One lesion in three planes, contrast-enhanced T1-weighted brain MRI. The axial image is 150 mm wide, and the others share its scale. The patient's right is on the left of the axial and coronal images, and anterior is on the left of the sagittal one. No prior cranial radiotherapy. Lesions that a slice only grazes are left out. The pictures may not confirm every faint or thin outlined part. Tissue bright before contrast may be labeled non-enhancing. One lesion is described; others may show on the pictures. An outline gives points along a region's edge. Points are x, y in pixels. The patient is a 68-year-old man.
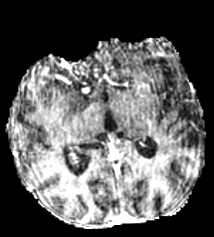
Axial: 11 × 10 mm, outline 141,83 145,83 150,87 150,93 146,94 146,98 140,98 136,93 137,86.
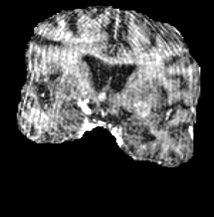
Coronal: 11 × 9 mm, outline 139,102 144,103 147,107 150,108 150,111 146,113 146,116 141,116 137,113 136,105.
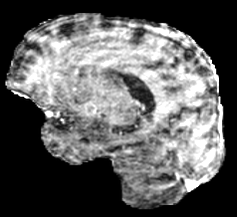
Sagittal: 11 × 10 mm, outline 88,102 93,103 98,108 96,114 93,114 90,116 86,115 86,113 84,111 84,104.
The images show a metastasis in the left deep gray matter. It measures 11 × 10 mm in the axial plane and 9 mm in total height, with a volume of 0.38 mL. About 17% of the lesion does not enhance.